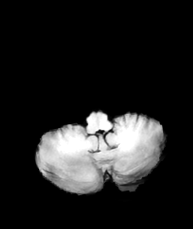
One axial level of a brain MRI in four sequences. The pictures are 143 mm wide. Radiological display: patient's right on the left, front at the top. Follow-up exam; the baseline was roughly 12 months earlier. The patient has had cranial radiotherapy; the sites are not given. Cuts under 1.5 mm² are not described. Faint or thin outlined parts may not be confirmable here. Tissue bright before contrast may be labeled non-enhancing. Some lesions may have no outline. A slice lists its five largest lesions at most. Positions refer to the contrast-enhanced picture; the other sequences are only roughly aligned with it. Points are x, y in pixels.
Pre-contrast T1-weighted image.
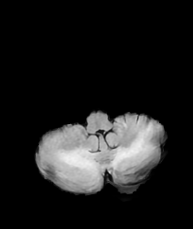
T2 FLAIR image.
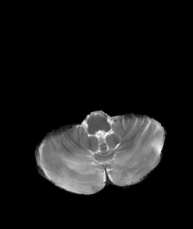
T2-weighted image.
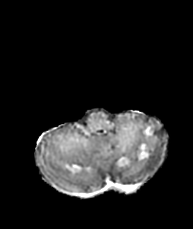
T1-weighted post-gadolinium image.
{"lesions on this slice": 5, "lesion 1": "enhancing metastasis in the right cerebellar hemisphere, 20 × 9 mm in two parts, edema 41 × 28 mm; parts at (74, 168) and (88, 169)", "lesion 2": "enhancing lesion in the right cerebellar hemisphere, 5 × 3 mm, shared edema; (93, 189)", "lesion 3": "enhancing metastasis in the left cerebellar hemisphere, 11 × 9 mm, edema 39 × 20 mm; (123, 161)", "lesion 4": "metastatic lesion in the left cerebellar hemisphere, 13 × 9 mm, shared edema; (143, 153)", "lesion 5": "metastasis in the left cerebellar hemisphere, 11 × 8 mm, shared edema; (148, 131)"}